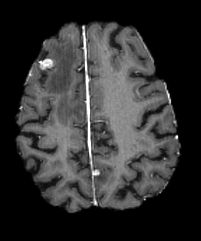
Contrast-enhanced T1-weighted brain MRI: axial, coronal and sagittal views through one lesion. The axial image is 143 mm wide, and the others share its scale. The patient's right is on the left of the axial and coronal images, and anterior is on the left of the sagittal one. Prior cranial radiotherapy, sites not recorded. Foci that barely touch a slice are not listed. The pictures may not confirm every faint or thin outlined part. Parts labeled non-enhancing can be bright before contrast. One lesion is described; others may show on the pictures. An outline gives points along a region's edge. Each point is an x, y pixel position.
Axial: 5 × 5 mm, outline 95,170 99,170 100,172 98,177 93,174 93,171.
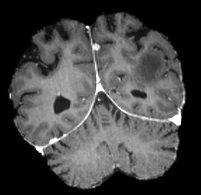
Coronal: 7 × 6 mm, outline 95,43 101,45 101,50 99,51 93,50 93,44.
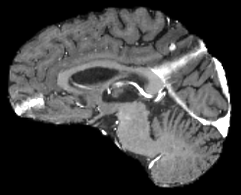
Sagittal: 7 × 6 mm, outline 171,41 175,42 177,50 172,51 170,50.
{"lesion": "enhancing lesion in the paramedian parietal region", "size": "5 × 5 mm axial, 7 mm high, 0.08 mL"}